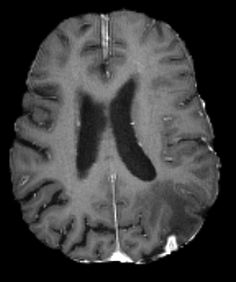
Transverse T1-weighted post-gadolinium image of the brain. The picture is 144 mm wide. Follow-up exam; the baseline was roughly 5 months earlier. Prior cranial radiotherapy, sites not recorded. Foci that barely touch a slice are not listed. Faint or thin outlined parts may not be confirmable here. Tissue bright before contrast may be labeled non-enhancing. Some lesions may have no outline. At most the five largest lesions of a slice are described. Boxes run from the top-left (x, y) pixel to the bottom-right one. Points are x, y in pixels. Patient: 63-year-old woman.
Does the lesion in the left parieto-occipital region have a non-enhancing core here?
Yes, a non-enhancing core is outlined in it.
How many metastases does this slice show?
One: 13 × 9 mm in the left parieto-occipital region.
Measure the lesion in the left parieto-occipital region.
About 13 × 9 mm.